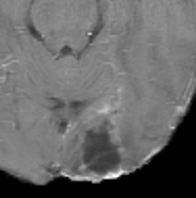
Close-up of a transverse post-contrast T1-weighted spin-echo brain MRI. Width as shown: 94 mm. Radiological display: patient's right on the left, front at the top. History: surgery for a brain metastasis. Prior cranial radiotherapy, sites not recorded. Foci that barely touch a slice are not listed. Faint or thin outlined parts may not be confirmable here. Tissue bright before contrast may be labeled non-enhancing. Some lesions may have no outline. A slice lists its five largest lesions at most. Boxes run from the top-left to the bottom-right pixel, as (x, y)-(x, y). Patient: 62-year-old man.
{"cavity": "near the tentorium on the left, 32 × 27 mm; box (73, 112)-(127, 175)"}